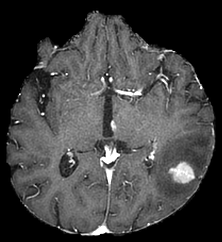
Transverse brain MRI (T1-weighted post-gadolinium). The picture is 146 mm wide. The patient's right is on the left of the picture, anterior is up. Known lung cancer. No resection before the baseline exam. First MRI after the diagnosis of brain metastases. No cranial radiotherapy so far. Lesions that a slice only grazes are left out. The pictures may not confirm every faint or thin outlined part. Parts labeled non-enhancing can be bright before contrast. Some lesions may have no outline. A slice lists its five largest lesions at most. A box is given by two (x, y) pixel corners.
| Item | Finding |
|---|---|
| Lesions on this slice | 2 |
| Lesion 1 | metastasis near the midline, 8 × 4 mm; box (111, 120)-(117, 132) |
| Lesion 2 | enhancing metastasis in the left temporoparietal region, 18 × 15 mm; box (168, 161)-(195, 183) |